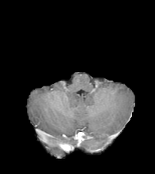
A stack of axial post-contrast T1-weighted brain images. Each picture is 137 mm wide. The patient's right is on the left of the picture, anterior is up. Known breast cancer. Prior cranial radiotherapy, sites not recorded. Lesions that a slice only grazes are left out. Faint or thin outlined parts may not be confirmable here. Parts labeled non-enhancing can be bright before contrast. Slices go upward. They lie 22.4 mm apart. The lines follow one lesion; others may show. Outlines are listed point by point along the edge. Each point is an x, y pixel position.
Slice 1: 6 × 3 mm, outline 55,155 58,155 61,158 57,158 55,157.
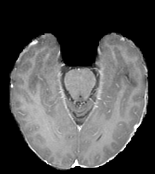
Slice 2: 39 mm long and up to 2 mm thick, outline 21,132 25,135 25,137 28,139 31,145 38,153 51,165 42,161 34,152 30,149 29,146 25,141 25,139 23,138 23,135 21,134.
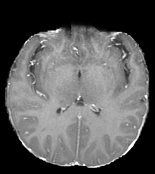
Slice 3: 74 mm from end to end in three parts, parts at (7, 110) and (10, 117) and (57, 164).
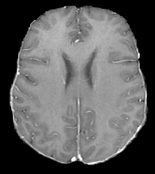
Slice 4: 131 mm from end to end in three parts, parts at outline 18,52 20,52 20,62 19,63 19,64 20,65 19,72 20,74 18,76 18,78 16,81 16,83 14,86 14,88 12,92 12,96 13,97 13,106 14,107 14,115 12,110 10,106 10,101 11,100 10,100 10,89 13,84 14,78 16,76 16,74 17,73 17,59 18,58 and (15, 124) and (34, 20).
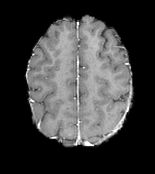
Slice 5: 50 mm from end to end in three parts, parts at outline 29,59 31,59 31,63 30,63 31,64 29,68 30,69 29,71 29,73 28,74 28,78 29,79 29,83 27,83 27,80 26,79 26,77 25,76 27,72 27,69 28,68 28,64 29,63 and (29, 93) and outline 30,104 33,104 33,110 36,112 36,114 33,115.
- There is a thin, surface-based enhancing metastasis over the right cerebral hemisphere.
- It extends over 131 mm in the axial plane and 111 mm in height; volume 13 mL.